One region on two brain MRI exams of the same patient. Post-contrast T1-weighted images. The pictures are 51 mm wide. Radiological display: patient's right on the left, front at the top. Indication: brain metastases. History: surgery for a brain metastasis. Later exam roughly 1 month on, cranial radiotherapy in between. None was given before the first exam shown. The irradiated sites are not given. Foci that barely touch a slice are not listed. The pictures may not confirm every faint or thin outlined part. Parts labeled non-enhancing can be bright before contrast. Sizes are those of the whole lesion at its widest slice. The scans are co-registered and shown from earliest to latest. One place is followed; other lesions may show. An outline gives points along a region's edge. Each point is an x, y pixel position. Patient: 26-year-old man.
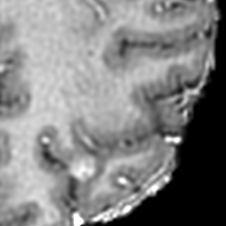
First exam: 6 × 4 mm, 0.04 mL, outline 81,158 93,168 84,182 69,173.
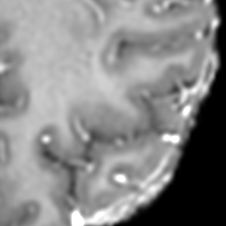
Second exam: no lesion outlined at this place.
Target: a lesion in the left parietal lobe. On the second exam, it is no longer outlined (previously 6 mm).